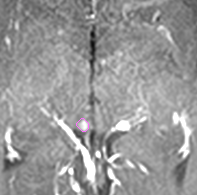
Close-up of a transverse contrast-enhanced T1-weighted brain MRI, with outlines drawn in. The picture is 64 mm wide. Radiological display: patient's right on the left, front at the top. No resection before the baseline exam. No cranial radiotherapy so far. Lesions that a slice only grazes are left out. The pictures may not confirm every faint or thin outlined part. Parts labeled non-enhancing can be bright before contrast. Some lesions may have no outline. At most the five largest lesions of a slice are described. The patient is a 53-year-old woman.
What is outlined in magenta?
An enhancing metastasis in the brainstem measures 4 mm.